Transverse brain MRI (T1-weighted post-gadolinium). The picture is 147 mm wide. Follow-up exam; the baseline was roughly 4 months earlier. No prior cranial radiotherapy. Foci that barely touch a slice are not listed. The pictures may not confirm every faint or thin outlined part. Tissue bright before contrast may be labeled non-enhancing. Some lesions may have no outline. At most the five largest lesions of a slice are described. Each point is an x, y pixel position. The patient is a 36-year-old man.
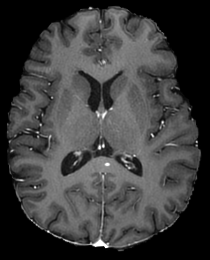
Near the midline there is an enhancing nodule, 5 × 4 mm. Position: (107, 164).